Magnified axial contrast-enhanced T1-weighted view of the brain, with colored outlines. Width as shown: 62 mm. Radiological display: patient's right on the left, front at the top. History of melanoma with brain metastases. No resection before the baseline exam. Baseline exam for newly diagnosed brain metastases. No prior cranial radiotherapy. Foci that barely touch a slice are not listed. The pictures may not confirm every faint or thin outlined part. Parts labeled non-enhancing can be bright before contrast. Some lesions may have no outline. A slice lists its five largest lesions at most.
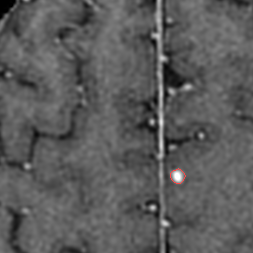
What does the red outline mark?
In the paramedian frontal region there is a lesion, 4 mm.